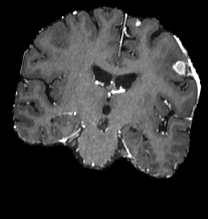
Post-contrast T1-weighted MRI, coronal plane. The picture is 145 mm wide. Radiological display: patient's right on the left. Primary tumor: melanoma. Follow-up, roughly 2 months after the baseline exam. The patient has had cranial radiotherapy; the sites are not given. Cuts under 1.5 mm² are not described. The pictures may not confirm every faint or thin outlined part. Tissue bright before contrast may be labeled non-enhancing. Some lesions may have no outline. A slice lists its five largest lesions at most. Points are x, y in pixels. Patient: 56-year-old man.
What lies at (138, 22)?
There is a metastasis in the left frontal lobe, measuring 6 × 5 mm.